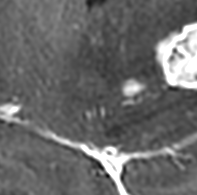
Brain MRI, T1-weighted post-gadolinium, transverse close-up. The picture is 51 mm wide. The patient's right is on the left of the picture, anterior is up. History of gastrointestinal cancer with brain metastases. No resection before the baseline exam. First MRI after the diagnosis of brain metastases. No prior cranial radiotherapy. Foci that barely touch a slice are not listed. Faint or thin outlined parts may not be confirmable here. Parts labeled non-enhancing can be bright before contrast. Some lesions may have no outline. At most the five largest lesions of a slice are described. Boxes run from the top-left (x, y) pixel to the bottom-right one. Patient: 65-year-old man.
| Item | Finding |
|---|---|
| Lesion 1 | enhancing lesion in the cerebellum near the midline, 7 × 6 mm; box (120, 77) to (145, 99) |
| Lesion 2 | enhancing mass in the left cerebellar hemisphere, 19 × 13 mm in the part shown, small non-enhancing parts; box (153, 21) to (196, 91) |